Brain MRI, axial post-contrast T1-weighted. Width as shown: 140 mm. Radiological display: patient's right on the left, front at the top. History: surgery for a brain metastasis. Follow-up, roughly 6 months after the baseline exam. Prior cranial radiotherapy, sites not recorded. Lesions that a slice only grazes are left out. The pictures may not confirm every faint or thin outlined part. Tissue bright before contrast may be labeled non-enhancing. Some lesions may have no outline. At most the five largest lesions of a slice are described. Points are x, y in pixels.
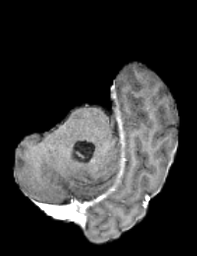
{"cavity": "in the right cerebellar hemisphere, 14 × 6 mm; (23, 167)"}